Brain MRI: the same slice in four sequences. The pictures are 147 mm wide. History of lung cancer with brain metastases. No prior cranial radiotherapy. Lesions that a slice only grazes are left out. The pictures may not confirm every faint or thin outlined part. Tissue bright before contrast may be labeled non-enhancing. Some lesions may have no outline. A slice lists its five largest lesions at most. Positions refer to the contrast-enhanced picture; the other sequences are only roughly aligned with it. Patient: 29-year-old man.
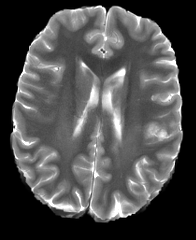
T2-weighted image.
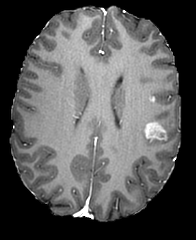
Post-contrast T1-weighted image.
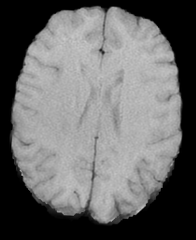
Unenhanced T1-weighted image.
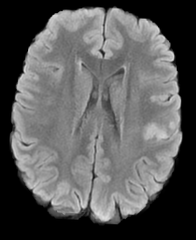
T2 FLAIR image.
Two lesions are outlined on this slice. A metastasis in the left frontoparietal region measures 20 × 15 mm. A small part of it does not enhance. Bright T2/FLAIR signal (edema) of 6 × 2 mm is outlined beside it. An enhancing lesion in the left frontal lobe measures 6 × 5 mm.